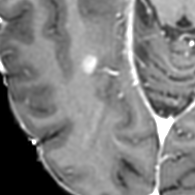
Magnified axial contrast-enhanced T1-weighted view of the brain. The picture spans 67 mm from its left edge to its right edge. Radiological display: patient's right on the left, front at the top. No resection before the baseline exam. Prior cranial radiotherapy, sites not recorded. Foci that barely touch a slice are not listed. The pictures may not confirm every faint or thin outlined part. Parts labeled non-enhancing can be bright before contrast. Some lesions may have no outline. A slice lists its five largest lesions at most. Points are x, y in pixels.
A metastasis in the right temporo-occipital region measures 7 × 6 mm. In the picture: (89, 64).